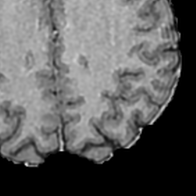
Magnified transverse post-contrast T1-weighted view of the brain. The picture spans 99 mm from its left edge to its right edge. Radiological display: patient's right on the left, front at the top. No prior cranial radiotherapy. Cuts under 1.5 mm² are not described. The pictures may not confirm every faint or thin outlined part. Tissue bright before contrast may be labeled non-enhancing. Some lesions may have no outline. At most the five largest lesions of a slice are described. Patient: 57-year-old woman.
{"lesion 1": "thin, surface-based enhancing metastasis over the left cerebral hemisphere, 56 mm from end to end in three parts"}